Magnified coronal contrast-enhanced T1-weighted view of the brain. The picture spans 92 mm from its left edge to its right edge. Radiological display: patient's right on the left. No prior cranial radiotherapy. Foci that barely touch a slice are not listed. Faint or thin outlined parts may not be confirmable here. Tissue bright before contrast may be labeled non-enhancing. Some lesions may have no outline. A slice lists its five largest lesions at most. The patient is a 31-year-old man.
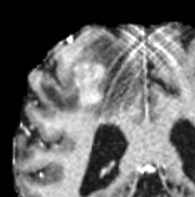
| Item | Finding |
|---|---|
| Lesion 1 | enhancing mass in the right frontoparietal region, 22 × 19 mm |